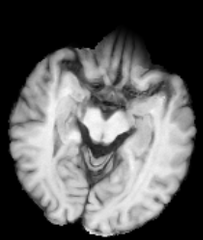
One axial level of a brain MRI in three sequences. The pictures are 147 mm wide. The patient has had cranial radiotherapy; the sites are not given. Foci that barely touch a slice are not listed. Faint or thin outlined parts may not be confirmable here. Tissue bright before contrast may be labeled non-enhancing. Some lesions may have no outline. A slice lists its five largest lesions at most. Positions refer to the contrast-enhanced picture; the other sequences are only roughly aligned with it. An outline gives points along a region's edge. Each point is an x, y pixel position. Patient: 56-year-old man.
Pre-contrast T1-weighted image.
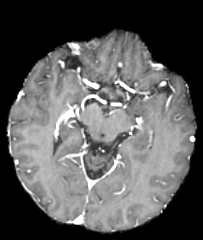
Post-contrast T1-weighted image.
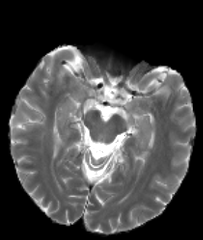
T2-weighted image.
- A plaque-like enhancing deposit, 26 mm from end to end in three parts, lies over the right temporal region. Location in the picture: parts at outline 9,123 11,124 10,136 7,136 8,134 7,133 7,126 and outline 8,119 10,119 11,122 8,121 and (11, 151).